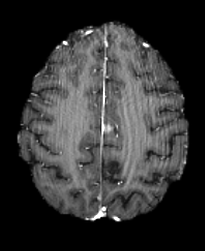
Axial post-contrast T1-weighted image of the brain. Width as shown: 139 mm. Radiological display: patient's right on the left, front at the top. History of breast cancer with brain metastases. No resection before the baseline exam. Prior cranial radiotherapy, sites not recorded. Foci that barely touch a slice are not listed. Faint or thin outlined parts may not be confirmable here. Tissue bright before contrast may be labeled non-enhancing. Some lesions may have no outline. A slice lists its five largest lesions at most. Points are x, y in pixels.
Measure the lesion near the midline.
About 8 × 6 mm.
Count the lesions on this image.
One: 8 × 6 mm near the midline.
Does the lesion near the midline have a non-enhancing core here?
No non-enhancing core is outlined in it.